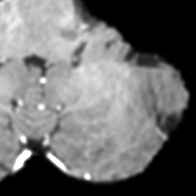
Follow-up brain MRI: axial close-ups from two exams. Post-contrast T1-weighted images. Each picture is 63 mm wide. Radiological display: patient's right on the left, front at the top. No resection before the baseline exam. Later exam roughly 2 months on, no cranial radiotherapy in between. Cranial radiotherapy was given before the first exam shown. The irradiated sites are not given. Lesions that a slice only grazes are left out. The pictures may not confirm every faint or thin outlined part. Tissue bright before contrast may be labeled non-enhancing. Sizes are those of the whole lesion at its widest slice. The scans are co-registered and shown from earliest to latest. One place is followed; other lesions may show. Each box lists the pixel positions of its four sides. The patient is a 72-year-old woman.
First exam: no lesion outlined at this place.
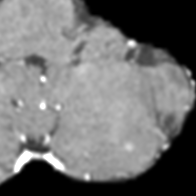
Second exam: 4 mm, 0.02 mL, faint, box left=123, top=141, right=134, bottom=152.
Findings: A lesion in the left cerebellar hemisphere is followed. On the second exam, it was not there before and measures 4 mm.
Impression: New lesion in the left cerebellar hemisphere.